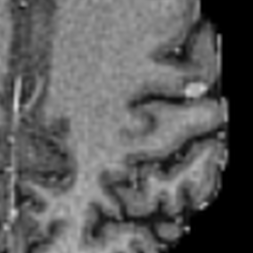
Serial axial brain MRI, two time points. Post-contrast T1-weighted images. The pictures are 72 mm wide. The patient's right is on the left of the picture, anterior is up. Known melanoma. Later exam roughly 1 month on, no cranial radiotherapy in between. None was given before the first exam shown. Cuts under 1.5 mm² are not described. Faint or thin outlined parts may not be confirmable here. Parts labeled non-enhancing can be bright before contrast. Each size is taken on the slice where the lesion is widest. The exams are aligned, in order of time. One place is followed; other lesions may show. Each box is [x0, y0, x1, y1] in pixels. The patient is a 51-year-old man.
First exam: 7 × 4 mm, 0.11 mL, box [184, 82, 208, 97].
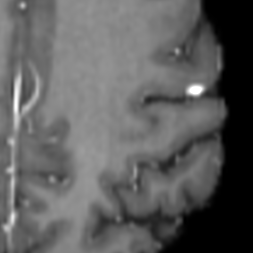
Second exam: 6 × 4 mm, 0.09 mL, box [186, 82, 206, 97].
Findings: The images follow a metastasis in the left frontoparietal region. On the second exam, it measures 6 mm, previously 7 mm (volume 0.11 to 0.09 mL).